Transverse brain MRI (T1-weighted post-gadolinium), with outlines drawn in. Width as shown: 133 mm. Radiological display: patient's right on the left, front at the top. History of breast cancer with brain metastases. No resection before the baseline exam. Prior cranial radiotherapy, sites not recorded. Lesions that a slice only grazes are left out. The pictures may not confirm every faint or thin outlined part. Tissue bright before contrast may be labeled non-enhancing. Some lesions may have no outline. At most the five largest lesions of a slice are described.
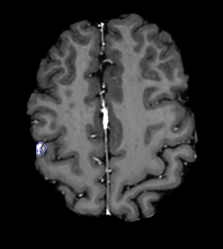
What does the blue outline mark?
An enhancing nodule at the surface of the right frontal lobe measures 7 × 6 mm.